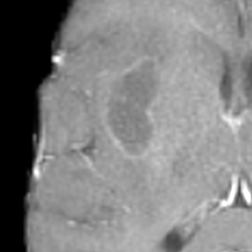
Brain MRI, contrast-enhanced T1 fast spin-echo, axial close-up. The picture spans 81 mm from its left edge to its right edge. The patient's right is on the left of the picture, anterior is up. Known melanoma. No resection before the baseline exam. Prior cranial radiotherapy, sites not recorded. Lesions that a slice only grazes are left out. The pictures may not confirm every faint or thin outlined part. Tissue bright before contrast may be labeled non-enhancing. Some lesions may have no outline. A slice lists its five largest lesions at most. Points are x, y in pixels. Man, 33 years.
A lesion, 34 × 22 mm, lies in the right cerebral hemisphere. In the picture: (127, 98).